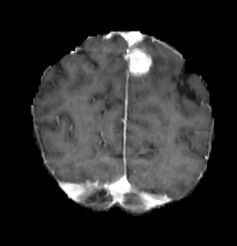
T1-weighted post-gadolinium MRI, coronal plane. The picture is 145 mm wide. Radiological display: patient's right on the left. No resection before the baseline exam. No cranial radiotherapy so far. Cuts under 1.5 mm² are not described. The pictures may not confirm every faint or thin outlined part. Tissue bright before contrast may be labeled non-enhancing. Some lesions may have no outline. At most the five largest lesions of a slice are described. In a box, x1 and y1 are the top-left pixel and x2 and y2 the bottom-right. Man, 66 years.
{"lesion 1": "metastasis in the left parietal lobe, 19 × 16 mm; box x1=127 y1=48 x2=152 y2=78"}